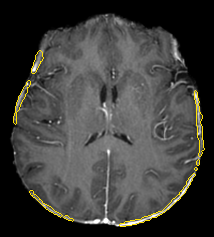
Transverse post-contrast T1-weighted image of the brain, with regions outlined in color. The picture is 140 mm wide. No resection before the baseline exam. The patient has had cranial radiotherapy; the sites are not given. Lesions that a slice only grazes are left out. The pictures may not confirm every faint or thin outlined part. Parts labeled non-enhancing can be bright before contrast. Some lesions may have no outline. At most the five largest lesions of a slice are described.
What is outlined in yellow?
There is a thin, surface-based enhancing metastasis over the right frontotemporal region, measuring 50 mm from end to end in three parts. There is a sheet-like enhancing lesion over the right parieto-occipital region, measuring 34 mm from end to end in two parts. Over the left cerebral hemisphere there is a thin, surface-based enhancing metastasis, 101 mm from end to end in four parts.